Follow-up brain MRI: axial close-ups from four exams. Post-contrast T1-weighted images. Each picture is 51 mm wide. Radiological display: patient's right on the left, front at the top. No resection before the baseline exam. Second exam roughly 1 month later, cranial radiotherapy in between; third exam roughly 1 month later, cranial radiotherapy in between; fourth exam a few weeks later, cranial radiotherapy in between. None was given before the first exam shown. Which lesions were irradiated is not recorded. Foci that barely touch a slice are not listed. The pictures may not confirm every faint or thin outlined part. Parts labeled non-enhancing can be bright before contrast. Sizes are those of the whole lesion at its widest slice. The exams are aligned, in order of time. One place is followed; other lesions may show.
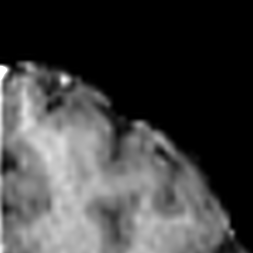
First exam: no lesion outlined at this place.
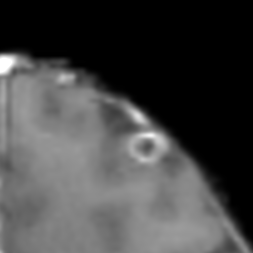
Second exam: 9 × 8 mm, 0.20 mL.
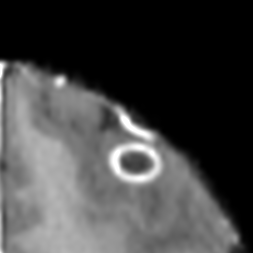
Third exam: 12 × 9 mm, 0.61 mL.
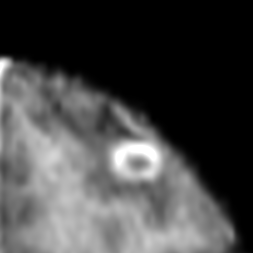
Fourth exam: 14 × 10 mm, 0.71 mL.
The images follow a metastasis in the left frontal lobe. On the second exam, it was not there before and measures 9 mm. On the third exam, it has grown from 9 to 12 mm. On the fourth exam, it measures 14 mm, previously 12 mm (volume 0.61 to 0.71 mL).